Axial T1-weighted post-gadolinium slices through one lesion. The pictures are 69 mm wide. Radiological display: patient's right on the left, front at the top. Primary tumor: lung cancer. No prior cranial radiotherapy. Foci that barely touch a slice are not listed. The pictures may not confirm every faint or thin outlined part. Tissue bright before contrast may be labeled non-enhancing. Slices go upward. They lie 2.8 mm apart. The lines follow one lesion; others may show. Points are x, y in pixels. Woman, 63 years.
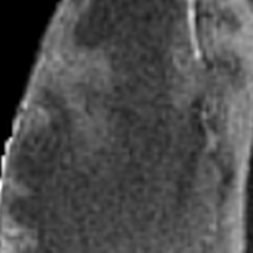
Slice 1: the lesion has no outline here.
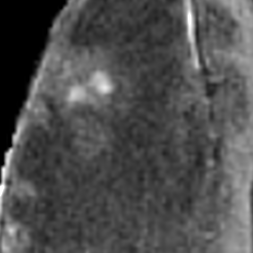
Slice 2: 13 × 9 mm, (97, 85).
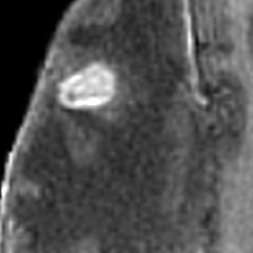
Slice 3: 19 × 14 mm, (95, 86).
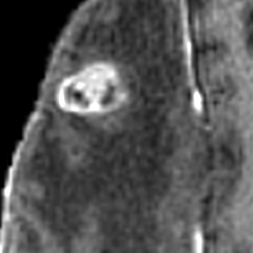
Slice 4: 20 × 16 mm, with a non-enhancing core, (96, 88).
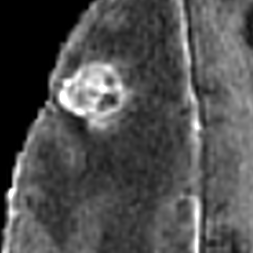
Slice 5: 22 × 20 mm, with a non-enhancing core, (94, 91).
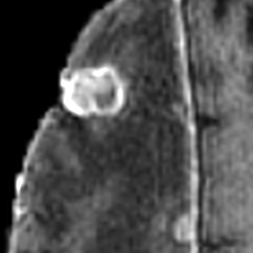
Slice 6: 19 × 16 mm, with a non-enhancing core, (97, 92).
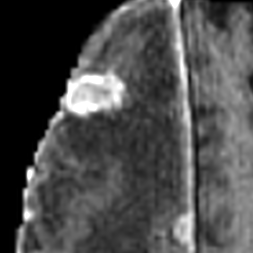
Slice 7: 18 × 14 mm, with a non-enhancing core, (89, 92).
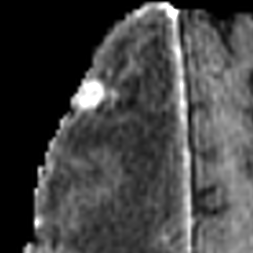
Slice 8: 10 × 8 mm, (90, 93).
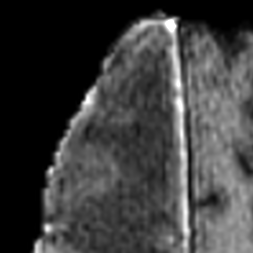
Slice 9: the lesion has no outline here.
- The images show an enhancing lesion in the right frontal lobe.
- Overall size: 22 × 20 mm axially, 21 mm craniocaudally; volume 3.4 mL.
- The non-enhancing core makes up 21% of its volume.